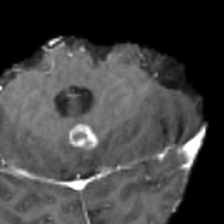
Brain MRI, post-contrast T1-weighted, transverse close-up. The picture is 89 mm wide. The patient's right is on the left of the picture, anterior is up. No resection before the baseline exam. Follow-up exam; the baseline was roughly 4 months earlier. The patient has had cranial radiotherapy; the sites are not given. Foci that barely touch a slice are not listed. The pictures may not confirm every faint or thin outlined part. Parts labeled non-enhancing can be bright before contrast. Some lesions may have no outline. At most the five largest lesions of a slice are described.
{"lesion 1": "enhancing metastasis in the cerebellum near the midline, 14 × 10 mm, non-enhancing center"}